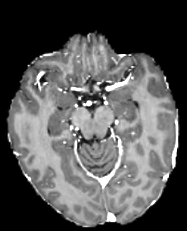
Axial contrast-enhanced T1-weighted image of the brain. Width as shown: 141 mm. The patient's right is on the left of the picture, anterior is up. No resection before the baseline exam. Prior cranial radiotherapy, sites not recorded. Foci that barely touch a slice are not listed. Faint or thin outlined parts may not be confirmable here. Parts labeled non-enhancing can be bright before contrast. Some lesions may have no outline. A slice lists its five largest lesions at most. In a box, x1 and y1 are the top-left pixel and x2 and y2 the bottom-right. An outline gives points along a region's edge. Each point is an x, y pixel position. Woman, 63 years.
Findings: Two lesions are outlined on this slice. There is a sheet-like enhancing lesion over the right cerebral hemisphere, measuring 29 mm from end to end in two parts. It is faint on this slice. In the picture: parts at outline 32,184 35,184 37,186 37,189 38,191 40,193 42,193 45,198 49,200 49,205 47,204 47,202 45,200 41,198 41,197 38,195 37,192 35,191 34,188 32,187 and box x1=56 y1=209 x2=59 y2=212. Over the left cerebral hemisphere there is a sheet-like enhancing lesion, 33 mm from end to end in two parts. Location in the picture: parts at box x1=147 y1=205 x2=151 y2=209 and outline 165,186 164,191 162,192 162,195 152,205 152,201 158,197 159,190.
Impression: Multiple brain metastases.